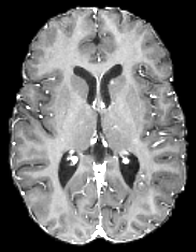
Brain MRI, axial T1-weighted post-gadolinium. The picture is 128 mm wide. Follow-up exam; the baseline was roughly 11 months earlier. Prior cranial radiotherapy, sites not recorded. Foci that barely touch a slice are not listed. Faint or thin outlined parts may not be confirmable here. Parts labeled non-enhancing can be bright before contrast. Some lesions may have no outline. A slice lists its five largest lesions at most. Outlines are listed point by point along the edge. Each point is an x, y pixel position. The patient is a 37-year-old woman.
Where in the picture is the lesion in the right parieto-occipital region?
Outline 66,224 70,224 72,226 72,231 70,232 71,234 70,235 72,240 68,240 68,233 65,230.
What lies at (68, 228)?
A metastatic lesion in the right parieto-occipital region measures 11 × 5 mm. It has a part labeled non-enhancing.